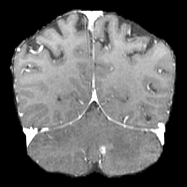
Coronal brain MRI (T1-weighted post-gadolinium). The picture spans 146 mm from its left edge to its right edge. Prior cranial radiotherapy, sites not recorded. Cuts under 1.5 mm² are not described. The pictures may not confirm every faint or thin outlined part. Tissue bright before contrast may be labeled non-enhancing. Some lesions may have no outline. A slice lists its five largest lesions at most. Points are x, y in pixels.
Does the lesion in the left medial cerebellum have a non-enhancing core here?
No non-enhancing core is outlined in it.
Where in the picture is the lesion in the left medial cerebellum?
(103, 150).
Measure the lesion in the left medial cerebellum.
About 9 × 6 mm.